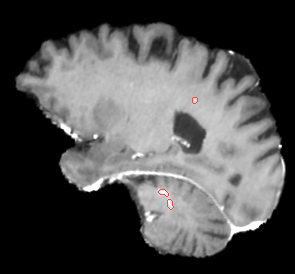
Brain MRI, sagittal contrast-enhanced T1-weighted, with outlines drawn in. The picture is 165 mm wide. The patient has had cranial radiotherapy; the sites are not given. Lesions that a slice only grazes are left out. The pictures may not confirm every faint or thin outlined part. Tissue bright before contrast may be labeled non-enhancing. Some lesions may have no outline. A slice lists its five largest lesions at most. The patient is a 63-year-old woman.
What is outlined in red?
In the right cerebellar hemisphere there is an enhancing lesion, 12 × 4 mm in two parts. In the right frontoparietal region there is a poorly enhancing lesion, 3 mm.